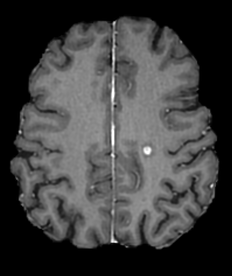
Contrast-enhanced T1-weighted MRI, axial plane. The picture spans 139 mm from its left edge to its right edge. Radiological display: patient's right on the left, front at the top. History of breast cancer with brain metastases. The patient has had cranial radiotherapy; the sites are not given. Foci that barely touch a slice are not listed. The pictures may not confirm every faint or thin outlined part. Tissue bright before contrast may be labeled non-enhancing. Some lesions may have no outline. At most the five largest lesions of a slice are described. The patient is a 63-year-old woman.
Findings: In the left frontoparietal region there is an enhancing nodule, 6 × 6 mm.
Impression: Enhancing metastasis in the left frontoparietal region.